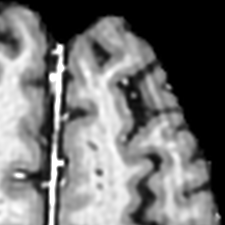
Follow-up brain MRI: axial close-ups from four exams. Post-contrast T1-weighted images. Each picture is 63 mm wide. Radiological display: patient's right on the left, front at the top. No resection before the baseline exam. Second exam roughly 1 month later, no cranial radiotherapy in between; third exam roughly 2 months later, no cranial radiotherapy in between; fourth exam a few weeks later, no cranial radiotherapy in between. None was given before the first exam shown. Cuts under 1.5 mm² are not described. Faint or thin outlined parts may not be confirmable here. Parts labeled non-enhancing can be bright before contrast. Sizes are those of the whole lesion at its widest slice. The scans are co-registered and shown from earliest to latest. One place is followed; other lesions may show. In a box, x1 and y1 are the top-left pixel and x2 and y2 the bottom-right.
First exam: no lesion outlined at this place.
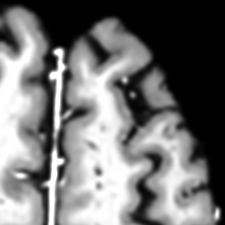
Second exam: no lesion outlined at this place.
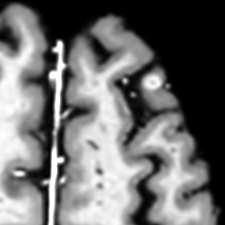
Third exam: 6 × 5 mm, 0.07 mL, box x1=141 y1=74 x2=163 y2=89.
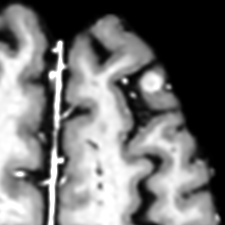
Fourth exam: 7 × 6 mm, 0.13 mL, box x1=141 y1=71 x2=164 y2=94.
The images follow a lesion in the left frontal lobe. On the second exam, it has no outline yet. On the third exam, it was not there before and measures 6 mm. On the fourth exam, it measures 7 mm against 6 mm before (volume 0.07 to 0.13 mL).